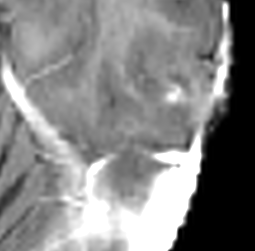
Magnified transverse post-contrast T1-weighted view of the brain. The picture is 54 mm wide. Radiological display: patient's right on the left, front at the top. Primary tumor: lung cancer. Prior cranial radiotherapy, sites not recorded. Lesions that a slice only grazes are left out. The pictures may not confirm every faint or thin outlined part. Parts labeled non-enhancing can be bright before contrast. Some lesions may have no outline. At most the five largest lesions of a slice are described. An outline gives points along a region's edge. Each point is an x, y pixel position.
An enhancing lesion, 5 × 4 mm, lies in the left temporal lobe. Position: outline 174,83 181,88 181,98 175,108 169,108 163,92.